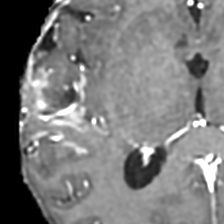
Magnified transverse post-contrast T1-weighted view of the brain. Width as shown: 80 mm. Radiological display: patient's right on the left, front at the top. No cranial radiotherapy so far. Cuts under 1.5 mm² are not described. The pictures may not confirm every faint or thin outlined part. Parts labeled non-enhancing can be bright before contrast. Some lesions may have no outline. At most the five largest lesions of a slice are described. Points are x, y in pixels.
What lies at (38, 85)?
An enhancing mass in the right cerebral hemisphere measures 36 × 32 mm in ten parts.